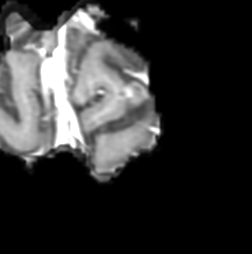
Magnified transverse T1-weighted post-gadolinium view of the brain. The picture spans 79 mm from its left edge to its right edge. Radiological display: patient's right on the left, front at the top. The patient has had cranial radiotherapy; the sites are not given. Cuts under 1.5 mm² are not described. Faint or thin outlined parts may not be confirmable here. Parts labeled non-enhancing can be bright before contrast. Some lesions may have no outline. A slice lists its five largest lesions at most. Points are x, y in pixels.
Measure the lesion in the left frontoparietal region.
About 7 × 5 mm.
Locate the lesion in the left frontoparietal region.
(130, 92).
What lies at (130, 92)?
An enhancing nodule in the left frontoparietal region measures 7 × 5 mm.